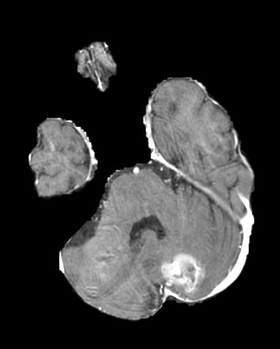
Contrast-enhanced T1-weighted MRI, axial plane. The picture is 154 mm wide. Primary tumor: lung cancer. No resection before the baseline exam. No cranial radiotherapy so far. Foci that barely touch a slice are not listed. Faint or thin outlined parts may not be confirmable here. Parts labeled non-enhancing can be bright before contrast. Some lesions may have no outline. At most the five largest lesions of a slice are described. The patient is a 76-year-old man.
There is a metastasis in the left cerebellar hemisphere, measuring 26 × 24 mm. It has a part labeled non-enhancing.